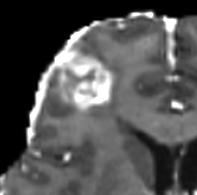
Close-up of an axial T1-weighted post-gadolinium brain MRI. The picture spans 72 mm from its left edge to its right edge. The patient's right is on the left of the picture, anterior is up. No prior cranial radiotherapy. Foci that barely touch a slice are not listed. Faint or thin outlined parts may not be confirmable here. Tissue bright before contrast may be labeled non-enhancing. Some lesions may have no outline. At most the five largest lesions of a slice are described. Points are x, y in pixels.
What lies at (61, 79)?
Enhancement along the surgical cavity, 24 × 21 mm in two parts, lies in the right frontal lobe.